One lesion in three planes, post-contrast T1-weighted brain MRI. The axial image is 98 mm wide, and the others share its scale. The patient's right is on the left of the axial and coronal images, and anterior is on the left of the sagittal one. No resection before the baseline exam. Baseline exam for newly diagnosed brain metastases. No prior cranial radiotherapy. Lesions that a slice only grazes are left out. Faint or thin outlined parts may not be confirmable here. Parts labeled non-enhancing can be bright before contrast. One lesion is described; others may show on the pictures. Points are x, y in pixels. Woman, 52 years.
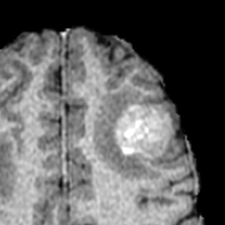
Axial: 28 × 26 mm, (145, 131).
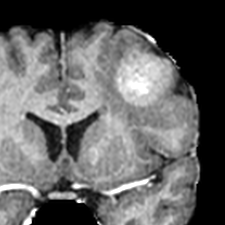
Coronal: 27 × 25 mm, (143, 78).
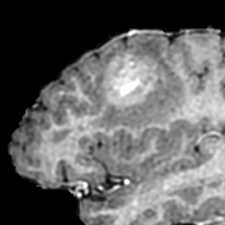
Sagittal: 26 × 23 mm, (128, 80).
{"lesion": "enhancing mass in the left frontal lobe", "size": "28 × 26 mm axial, 25 mm high, 7.9 mL"}